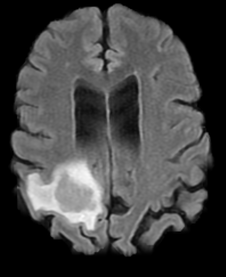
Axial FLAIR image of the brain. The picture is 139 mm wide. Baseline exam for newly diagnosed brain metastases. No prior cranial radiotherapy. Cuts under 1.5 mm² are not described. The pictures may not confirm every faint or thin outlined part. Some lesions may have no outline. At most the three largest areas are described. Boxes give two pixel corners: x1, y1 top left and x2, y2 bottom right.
Findings: Bright signal of 52 × 44 mm, in keeping with edema, lies around a 28 × 23 mm lesion in the right frontoparietal region. Extent of the bright signal: box x1=27 y1=160 x2=105 y2=230.
Impression: Perilesional edema.